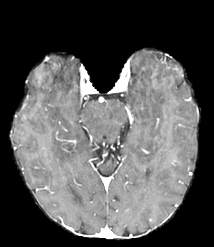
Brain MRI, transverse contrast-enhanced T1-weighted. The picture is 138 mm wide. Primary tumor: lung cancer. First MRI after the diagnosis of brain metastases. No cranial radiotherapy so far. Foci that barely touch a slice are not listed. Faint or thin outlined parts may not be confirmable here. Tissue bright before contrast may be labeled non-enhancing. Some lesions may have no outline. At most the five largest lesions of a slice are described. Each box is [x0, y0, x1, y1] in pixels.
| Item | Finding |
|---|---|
| Lesion 1 | enhancing nodule in the left parieto-occipital region, 3 mm; box [149, 218, 152, 222] |